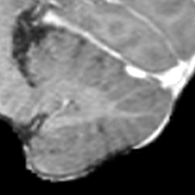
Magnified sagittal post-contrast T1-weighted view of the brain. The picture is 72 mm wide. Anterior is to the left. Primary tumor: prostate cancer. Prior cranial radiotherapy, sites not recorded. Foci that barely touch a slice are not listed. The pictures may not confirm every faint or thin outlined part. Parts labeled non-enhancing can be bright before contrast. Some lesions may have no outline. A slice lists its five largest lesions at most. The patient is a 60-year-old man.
{"lesion 1": "plaque-like enhancing deposit over the right cerebellar hemisphere, 18 mm long and up to 3 mm thick"}